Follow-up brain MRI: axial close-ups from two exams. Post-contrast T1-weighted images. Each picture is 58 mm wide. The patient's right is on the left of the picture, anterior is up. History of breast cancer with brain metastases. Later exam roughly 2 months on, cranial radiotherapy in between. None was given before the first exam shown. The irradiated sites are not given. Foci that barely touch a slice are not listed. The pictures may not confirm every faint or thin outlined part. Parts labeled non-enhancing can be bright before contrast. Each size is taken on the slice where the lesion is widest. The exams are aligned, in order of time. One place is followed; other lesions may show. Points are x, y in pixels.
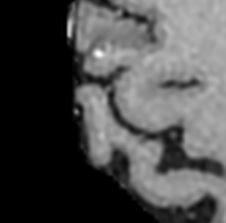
First exam: 3 mm, 0.006 mL, (99, 54).
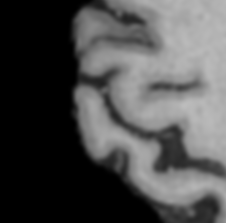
Second exam: no lesion outlined at this place.
Findings: Target: a lesion in the right frontal lobe. On the second exam, it is no longer outlined (previously 3 mm).
Impression: Lesion in the right frontal lobe: no longer outlined.